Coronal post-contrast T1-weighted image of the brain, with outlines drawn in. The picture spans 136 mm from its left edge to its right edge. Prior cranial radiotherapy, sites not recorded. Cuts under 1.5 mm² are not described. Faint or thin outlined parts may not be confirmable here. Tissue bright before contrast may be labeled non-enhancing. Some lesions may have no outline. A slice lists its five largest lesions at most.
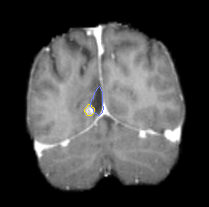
Yellow: tumor; blue: surgical cavity.
Findings: A resection cavity of 18 × 8 mm lies in the paramedian parieto-occipital region. There is enhancement along the surgical cavity in the right occipital lobe, measuring 7 × 6 mm.